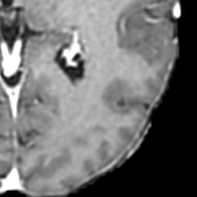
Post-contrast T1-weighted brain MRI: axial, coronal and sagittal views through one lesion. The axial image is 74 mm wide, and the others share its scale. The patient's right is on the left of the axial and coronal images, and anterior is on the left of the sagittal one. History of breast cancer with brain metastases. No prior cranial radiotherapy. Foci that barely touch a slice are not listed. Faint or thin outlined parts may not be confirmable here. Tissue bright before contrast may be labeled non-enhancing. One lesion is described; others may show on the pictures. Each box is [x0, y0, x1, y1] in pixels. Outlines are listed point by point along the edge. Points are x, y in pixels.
Axial: 7 × 2 mm in two parts, faint, parts at box [164, 75, 168, 80] and box [167, 63, 172, 72].
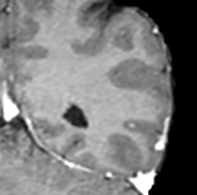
Coronal: 7 × 3 mm, outline 169,112 170,121 168,124 168,131 165,131 162,128 162,123.
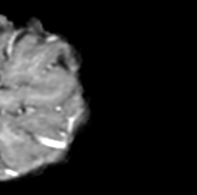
Sagittal: 8 × 3 mm, outline 77,112 80,113 80,116 75,121 72,130 69,130 66,127 66,123 70,115 73,115.
{"lesion": "enhancing lesion in the left temporal lobe", "size": "7 × 2 mm axial, 8 mm high, 0.03 mL"}